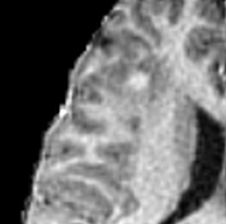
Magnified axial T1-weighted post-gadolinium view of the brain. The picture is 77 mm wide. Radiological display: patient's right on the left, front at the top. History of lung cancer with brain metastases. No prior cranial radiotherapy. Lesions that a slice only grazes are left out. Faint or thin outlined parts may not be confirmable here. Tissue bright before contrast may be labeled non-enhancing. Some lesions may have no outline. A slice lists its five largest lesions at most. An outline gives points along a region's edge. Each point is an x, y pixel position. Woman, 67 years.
In the right frontal lobe there is an enhancing metastasis, 8 × 8 mm. Position: outline 134,72 148,74 149,83 146,90 138,93 128,90 126,86 128,74.